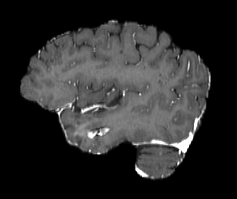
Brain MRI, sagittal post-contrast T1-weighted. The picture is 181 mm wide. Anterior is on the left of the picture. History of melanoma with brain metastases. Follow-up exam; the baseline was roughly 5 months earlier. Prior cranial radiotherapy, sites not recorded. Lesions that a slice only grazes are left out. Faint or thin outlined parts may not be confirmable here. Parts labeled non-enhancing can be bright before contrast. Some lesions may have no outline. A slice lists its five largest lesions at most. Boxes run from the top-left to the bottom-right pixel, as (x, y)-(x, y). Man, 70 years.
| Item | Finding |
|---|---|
| Lesion 1 | metastatic lesion in the right temporal lobe, 23 × 16 mm, with a part labeled non-enhancing; box (85, 126)-(110, 145) |